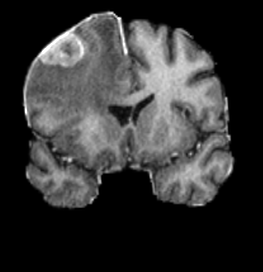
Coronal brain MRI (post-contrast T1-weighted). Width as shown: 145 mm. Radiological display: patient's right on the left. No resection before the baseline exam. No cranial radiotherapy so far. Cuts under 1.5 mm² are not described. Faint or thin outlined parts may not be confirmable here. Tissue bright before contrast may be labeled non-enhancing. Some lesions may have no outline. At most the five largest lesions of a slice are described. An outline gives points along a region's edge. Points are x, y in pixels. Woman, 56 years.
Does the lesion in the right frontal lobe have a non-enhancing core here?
Yes, a non-enhancing core is outlined in it.
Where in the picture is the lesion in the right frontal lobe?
Outline 80,23 81,25 79,25 71,33 78,35 85,45 85,55 82,60 73,66 60,66 46,65 40,59 35,64 33,72 30,76 30,81 25,81 31,63 42,49 46,47 53,39 58,38 71,27.
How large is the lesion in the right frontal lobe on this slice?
About 44 × 20 mm.